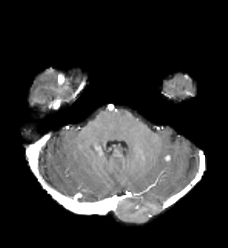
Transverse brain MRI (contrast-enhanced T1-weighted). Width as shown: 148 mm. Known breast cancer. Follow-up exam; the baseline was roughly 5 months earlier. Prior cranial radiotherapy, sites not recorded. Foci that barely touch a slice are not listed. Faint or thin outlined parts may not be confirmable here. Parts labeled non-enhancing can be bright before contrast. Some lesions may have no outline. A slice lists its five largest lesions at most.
- In the left cerebellar hemisphere there is an enhancing metastasis, 5 × 4 mm.